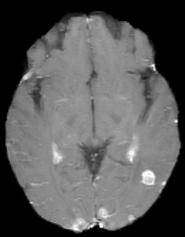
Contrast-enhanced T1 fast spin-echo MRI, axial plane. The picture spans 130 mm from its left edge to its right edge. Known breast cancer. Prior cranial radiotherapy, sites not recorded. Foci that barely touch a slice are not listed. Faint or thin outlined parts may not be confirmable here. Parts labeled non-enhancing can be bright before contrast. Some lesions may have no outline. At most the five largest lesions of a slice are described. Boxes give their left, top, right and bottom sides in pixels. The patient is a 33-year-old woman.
There is a lesion in the right frontal lobe, measuring 6 × 4 mm. It barely stands out from the surrounding brain here. Position: box left=60, top=23, right=65, bottom=30. In the left occipital lobe there is an enhancing metastasis, 10 × 8 mm. In the picture: box left=97, top=204, right=108, bottom=217. A metastatic lesion, 13 × 12 mm, lies in the left cerebral hemisphere. Location in the picture: box left=140, top=169, right=157, bottom=184.